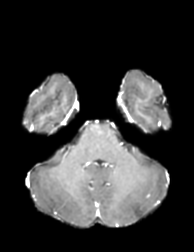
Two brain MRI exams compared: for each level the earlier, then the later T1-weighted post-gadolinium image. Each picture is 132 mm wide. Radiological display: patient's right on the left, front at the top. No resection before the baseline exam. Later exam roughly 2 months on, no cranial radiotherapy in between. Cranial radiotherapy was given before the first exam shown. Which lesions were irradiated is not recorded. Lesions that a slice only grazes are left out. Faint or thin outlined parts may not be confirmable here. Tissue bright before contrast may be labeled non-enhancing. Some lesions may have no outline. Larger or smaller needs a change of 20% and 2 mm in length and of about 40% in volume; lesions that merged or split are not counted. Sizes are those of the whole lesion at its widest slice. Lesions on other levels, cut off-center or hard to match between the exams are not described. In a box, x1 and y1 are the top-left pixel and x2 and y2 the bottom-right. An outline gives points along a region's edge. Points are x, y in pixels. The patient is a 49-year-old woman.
Level 1, earlier: lesion in the left cerebellar hemisphere, 5 mm, box x1=146 y1=194 x2=151 y2=200; lesion in the brainstem, 6 mm, faint, box x1=97 y1=131 x2=102 y2=135.
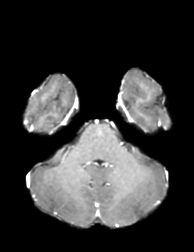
Level 1, later: the lesion in the left cerebellar hemisphere is no longer outlined (previously 5 mm); the lesion in the brainstem shows no clear change in size (6 mm, previously 6 mm), outline 95,129 101,131 102,135 97,136 97,133 95,132.
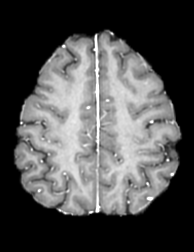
Level 2, earlier: lesion in the left frontal lobe, 3 mm, faint, box x1=144 y1=81 x2=148 y2=84.
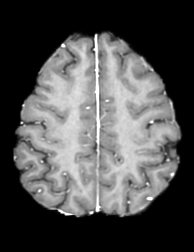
Level 2, later: the lesion in the left frontal lobe measures 4 mm, previously 3 mm (volume 0.009 to 0.01 mL), box x1=144 y1=81 x2=148 y2=84.
{"changes": "one stable, one no longer outlined"}